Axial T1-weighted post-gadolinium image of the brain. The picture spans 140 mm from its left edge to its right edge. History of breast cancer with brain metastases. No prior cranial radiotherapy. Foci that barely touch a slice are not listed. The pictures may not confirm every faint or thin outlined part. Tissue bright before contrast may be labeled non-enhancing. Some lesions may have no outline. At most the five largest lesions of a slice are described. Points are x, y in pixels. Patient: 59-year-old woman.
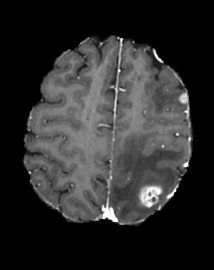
- Two metastases lie at this level.
- In the left parietal lobe there is a metastatic lesion, 18 × 15 mm. A small part of it does not enhance. Position: (149, 195).
- An enhancing lesion in the left frontal lobe measures 8 × 8 mm. Location in the picture: (184, 97).